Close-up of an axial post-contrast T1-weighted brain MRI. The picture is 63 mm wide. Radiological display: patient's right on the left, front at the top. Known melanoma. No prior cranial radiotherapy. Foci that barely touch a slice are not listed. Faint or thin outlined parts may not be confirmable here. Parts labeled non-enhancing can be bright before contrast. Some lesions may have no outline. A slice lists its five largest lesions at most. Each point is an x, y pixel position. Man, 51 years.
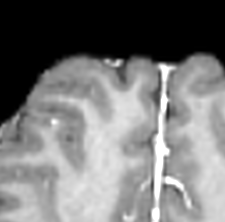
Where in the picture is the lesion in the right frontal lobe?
(55, 122).
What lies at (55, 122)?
An enhancing metastasis in the right frontal lobe measures 2 mm.